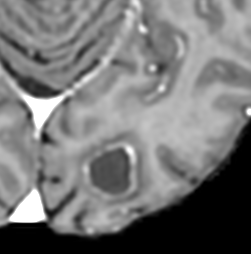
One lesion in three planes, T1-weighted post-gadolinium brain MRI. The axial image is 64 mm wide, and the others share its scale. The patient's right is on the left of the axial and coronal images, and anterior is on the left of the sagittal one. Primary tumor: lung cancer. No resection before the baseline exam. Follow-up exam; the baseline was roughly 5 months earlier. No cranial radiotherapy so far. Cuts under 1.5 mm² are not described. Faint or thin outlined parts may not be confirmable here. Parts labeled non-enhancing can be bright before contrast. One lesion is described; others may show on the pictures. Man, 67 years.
Axial: 16 × 15 mm, faint.
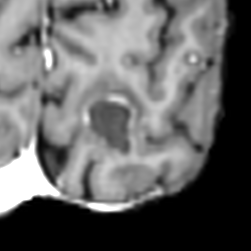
Coronal: 17 × 13 mm, faint.
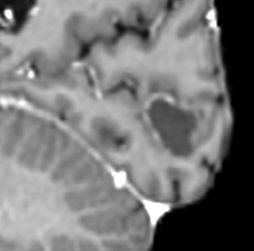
Sagittal: 19 × 12 mm, faint.
The images show a lesion in the left occipital lobe. It measures 16 × 15 mm in the axial plane and 16 mm in total height, with a volume of 1.3 mL. About 67% of the lesion does not enhance.